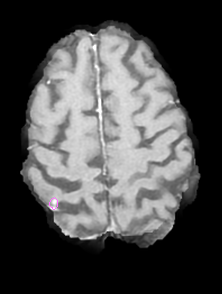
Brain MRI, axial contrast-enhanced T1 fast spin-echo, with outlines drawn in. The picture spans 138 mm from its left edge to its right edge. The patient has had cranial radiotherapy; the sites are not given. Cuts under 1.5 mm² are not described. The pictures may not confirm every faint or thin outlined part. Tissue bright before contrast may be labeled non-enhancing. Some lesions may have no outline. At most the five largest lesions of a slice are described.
Magenta: tumor.
An enhancing lesion in the right parietal lobe measures 7 × 5 mm.